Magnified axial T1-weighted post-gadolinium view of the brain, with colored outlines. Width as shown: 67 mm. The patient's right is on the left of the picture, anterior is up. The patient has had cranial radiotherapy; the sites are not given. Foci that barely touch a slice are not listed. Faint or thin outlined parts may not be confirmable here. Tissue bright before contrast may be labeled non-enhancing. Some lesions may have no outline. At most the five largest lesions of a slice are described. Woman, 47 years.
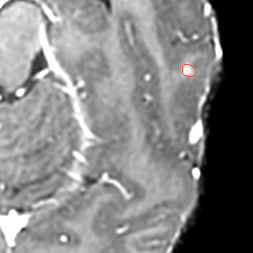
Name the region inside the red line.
In the left temporal lobe there is an enhancing lesion, 4 mm.